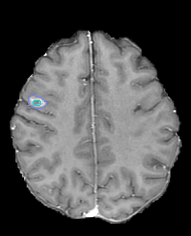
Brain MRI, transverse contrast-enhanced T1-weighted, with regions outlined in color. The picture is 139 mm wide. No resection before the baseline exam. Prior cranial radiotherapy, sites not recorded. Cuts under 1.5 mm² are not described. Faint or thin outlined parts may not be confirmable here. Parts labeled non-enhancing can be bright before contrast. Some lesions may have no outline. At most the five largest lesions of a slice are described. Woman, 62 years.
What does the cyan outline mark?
The non-enhancing core, 5 × 4 mm.
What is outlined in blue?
An enhancing metastasis, 13 × 8 mm, lies in the right frontal lobe. It has a non-enhancing center.